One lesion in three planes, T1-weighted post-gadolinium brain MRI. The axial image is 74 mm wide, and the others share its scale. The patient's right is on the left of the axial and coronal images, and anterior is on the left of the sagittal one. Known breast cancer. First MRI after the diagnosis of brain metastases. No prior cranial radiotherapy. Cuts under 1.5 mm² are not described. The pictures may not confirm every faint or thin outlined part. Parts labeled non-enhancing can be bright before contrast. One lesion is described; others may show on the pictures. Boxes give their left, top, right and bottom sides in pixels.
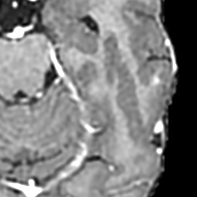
Axial: 5 × 4 mm, box left=150, top=74, right=161, bottom=87.
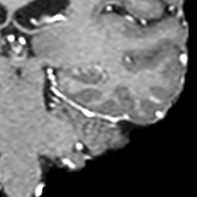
Coronal: 5 × 3 mm, box left=149, top=94, right=161, bottom=104.
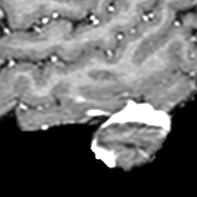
Sagittal: 5 mm, box left=74, top=95, right=87, bottom=104.
Findings: There is an enhancing lesion in the left temporal lobe. It measures 5 × 4 mm in the axial plane and 4 mm in total height, with a volume of 0.03 mL.